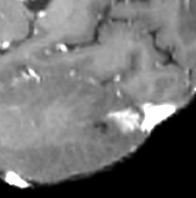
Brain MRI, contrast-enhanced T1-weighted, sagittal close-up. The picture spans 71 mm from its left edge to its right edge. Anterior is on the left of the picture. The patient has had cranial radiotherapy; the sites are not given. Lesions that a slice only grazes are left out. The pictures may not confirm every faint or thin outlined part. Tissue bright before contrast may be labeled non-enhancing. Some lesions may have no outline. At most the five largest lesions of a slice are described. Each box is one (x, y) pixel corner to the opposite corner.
{"lesion 1": "metastasis in the right cerebellar hemisphere, 12 × 9 mm; box (106, 108) to (139, 132)"}